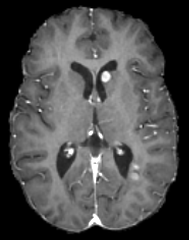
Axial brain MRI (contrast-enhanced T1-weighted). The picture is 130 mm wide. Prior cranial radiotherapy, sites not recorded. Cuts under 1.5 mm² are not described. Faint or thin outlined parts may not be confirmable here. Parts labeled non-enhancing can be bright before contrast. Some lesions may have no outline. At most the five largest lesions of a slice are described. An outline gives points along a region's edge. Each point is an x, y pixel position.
Findings: Three lesions are outlined on this slice. In the left cerebral hemisphere there is a metastatic lesion, 10 × 8 mm. It has a part labeled non-enhancing. Position: outline (105, 69) (112, 72) (112, 78) (105, 83) (102, 82) (102, 72). A metastatic lesion, 8 × 6 mm, lies in the left cerebral hemisphere. Position: outline (135, 171) (140, 178) (138, 180) (132, 180) (129, 177) (129, 174). In the left cerebral hemisphere there is a metastasis, 7 × 5 mm. It has a part labeled non-enhancing. Position: outline (132, 164) (137, 164) (140, 169) (139, 170) (130, 170).
Impression: Multiple brain metastases.